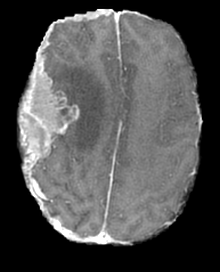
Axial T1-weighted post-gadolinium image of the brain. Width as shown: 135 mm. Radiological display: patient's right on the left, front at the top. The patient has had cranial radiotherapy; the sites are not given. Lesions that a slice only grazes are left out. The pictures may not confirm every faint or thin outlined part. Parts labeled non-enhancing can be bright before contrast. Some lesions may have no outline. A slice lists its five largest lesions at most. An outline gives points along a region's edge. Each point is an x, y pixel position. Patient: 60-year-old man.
{"lesion 1": "sheet-like enhancing lesion over the right cerebral hemisphere, 145 mm from end to end in three parts, with a part labeled non-enhancing; parts at outline 52,23 50,44 41,54 45,71 54,81 53,92 63,91 66,103 78,105 81,114 60,137 62,152 53,171 45,175 37,164 31,170 30,183 44,203 43,212 26,187 24,177 28,175 22,171 17,120 36,52 and outline 45,213 50,213 50,215 54,219 58,220 62,226 72,231 77,237 88,238 88,242 76,243 73,241 69,241 62,234 54,229 50,224 49,220 44,216 and outline 97,9 114,10 108,16 103,14 96,19 92,19 88,21 84,17 80,22 66,21 65,23 56,23 57,20 63,19 65,17 73,17 75,14 84,14 87,11 95,11"}